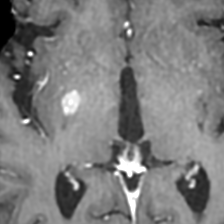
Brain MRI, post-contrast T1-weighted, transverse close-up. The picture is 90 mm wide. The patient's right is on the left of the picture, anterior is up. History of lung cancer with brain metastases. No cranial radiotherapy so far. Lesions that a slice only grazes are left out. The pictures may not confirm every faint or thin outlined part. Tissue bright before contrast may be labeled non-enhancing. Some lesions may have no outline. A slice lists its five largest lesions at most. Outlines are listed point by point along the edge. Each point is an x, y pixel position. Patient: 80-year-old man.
{"lesion 1": "metastasis in the right deep gray matter, 12 × 9 mm; outline 74,87 82,94 82,105 76,114 64,117 59,98"}